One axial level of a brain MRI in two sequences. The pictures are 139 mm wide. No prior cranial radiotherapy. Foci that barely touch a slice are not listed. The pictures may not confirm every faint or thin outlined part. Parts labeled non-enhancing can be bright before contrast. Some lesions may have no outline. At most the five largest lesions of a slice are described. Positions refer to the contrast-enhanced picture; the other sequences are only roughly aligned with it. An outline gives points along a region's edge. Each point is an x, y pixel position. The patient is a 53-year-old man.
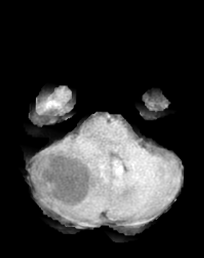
Unenhanced T1-weighted image.
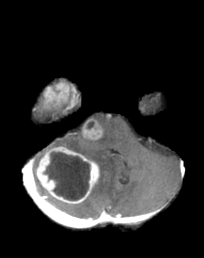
T1-weighted post-gadolinium image.
- This slice shows three metastases.
- There is a ring-enhancing metastasis in the right posterior fossa, measuring 44 × 41 mm. It enhances as a rim around a non-enhancing center. In the picture: outline 59,145 80,153 100,168 100,178 89,197 80,205 55,199 35,177 40,158.
- A metastasis in the right temporal lobe measures 20 × 16 mm. In the picture: outline 58,85 66,85 69,87 70,95 68,102 61,105 56,105 54,102 44,104 44,91 49,86 55,87.
- An enhancing metastasis in the right side of the brainstem measures 16 × 15 mm. It has a non-enhancing center. Position: outline 89,118 96,119 104,130 102,137 97,141 86,139 82,133 84,122.